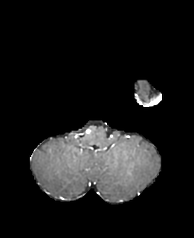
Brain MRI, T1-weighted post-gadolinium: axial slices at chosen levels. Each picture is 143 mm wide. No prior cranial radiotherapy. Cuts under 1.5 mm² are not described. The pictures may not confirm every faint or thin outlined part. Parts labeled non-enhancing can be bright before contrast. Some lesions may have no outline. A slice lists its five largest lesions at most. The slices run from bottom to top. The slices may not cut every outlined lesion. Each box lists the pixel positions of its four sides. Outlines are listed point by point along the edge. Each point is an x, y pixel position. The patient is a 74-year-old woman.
Slice 1: Enhancing nodule in the brainstem, 5 × 5 mm.
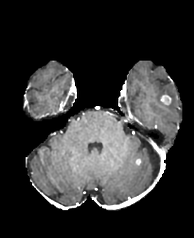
Slice 2: Metastasis in the left cerebellar hemisphere, 6 × 5 mm; enhancing metastasis in the left temporal lobe, 10 × 8 mm.
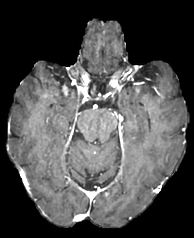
Slice 3: Enhancing metastasis near the tentorium on the left, 5 mm.
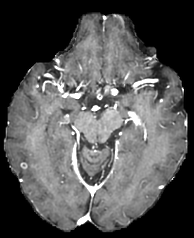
Slice 4: Enhancing lesion in the right temporal lobe, 6 × 6 mm.
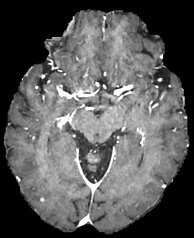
Slice 5: Enhancing metastasis in the right occipital lobe, 4 mm.
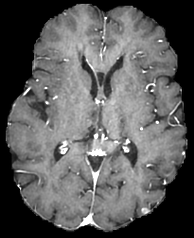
Slice 6: Enhancing lesion in the left parieto-occipital region, 7 × 6 mm.
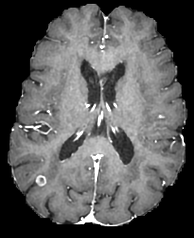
Slice 7: Enhancing lesion in the right parieto-occipital region, 10 × 9 mm.
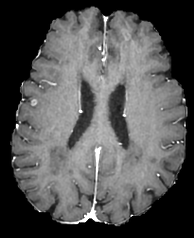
Slice 8: Enhancing lesion in the right frontal lobe, 7 × 5 mm.
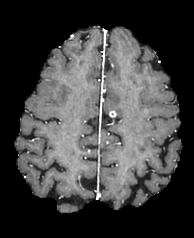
Slice 9: Enhancing lesion in the right parietal lobe, 3 mm; enhancing nodule in the left cerebral hemisphere, 6 × 6 mm.
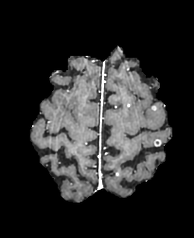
Slice 10: Enhancing nodule in the left parietal lobe, 4 mm; metastasis in the left frontal lobe, 4 mm; enhancing metastasis in the left frontal lobe, 5 mm; metastasis in the left frontoparietal region, 7 × 7 mm.
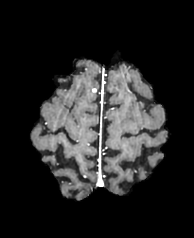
Slice 11: Enhancing metastasis in the right parietal lobe, 4 mm; enhancing nodule in the right frontal lobe, 4 mm.
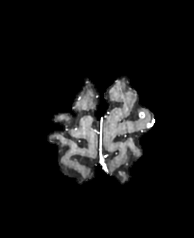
Slice 12: Enhancing metastasis in the left frontal region, 6 × 5 mm; enhancing lesion in the left frontal region, 4 mm.
- Outlined metastases on these slices: 19.
- The largest by volume, 10 × 9 mm, is in the right parieto-occipital region.